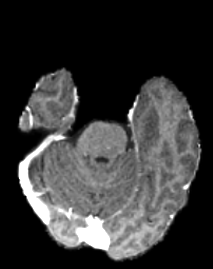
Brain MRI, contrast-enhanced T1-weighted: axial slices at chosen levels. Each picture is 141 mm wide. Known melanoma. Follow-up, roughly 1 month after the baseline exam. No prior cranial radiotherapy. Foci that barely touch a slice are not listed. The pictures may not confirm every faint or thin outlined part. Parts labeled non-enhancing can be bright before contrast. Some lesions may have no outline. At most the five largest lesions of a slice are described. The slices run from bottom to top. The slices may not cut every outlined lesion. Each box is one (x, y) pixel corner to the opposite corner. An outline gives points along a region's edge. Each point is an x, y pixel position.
Slice 1: No lesion marked on this slice.
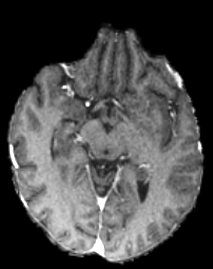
Slice 2: Metastasis in the left frontal lobe, 3 mm.
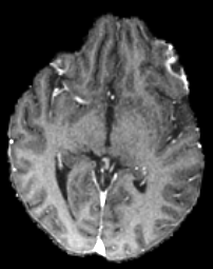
Slice 3: Enhancing tissue at the cavity margin in the left frontal lobe, 23 × 10 mm in two parts; surgical cavity in the left frontal lobe, 12 × 7 mm.
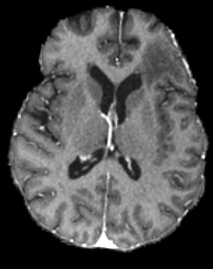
Slice 4: No lesion marked on this slice.
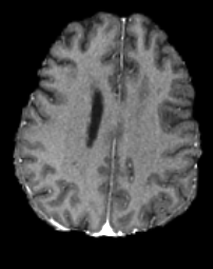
Slice 5: No lesion marked on this slice.
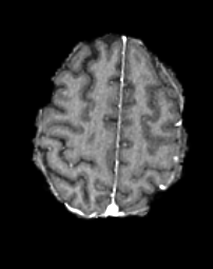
Slice 6: No lesion marked on this slice.
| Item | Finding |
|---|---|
| Metastasis | single, 3 mm in the left frontal lobe, 0.004 mL |
| Cavity | in the left frontal lobe, 12 × 9 mm, with 0.71 mL of enhancing tissue at its margin |